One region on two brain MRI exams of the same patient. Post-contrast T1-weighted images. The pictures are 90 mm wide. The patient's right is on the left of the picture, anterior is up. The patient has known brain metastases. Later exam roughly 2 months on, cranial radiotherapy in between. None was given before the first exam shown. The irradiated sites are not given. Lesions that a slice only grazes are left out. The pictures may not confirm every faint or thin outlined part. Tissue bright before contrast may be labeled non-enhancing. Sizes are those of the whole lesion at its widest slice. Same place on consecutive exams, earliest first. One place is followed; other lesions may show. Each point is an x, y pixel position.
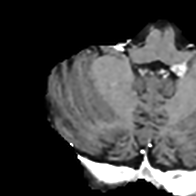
First exam: 11 mm across, 0.17 mL, (119, 47).
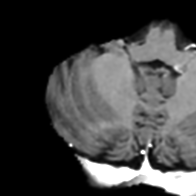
Second exam: 4 mm across, 0.01 mL, (120, 41).
The images follow a plaque-like enhancing deposit over the right cerebellar hemisphere. On the second exam, it is smaller: 4 mm, previously 11 mm.